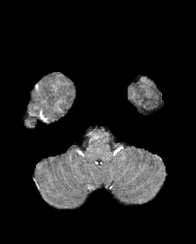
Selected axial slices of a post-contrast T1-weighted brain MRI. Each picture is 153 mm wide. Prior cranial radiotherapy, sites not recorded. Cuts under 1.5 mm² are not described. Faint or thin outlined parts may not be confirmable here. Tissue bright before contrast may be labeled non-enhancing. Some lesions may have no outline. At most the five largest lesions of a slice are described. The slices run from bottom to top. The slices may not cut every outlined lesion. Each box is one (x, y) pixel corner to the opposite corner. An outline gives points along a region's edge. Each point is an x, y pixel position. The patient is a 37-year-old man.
Slice 1: No metastasis is outlined at this level.
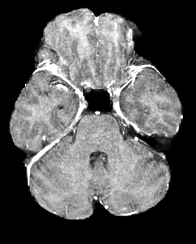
Slice 2: Enhancing metastasis in the left cerebellar hemisphere, 4 mm.
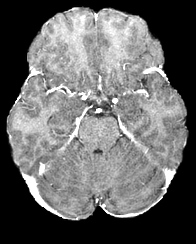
Slice 3: Enhancing metastasis near the tentorium on the right, 3 mm.
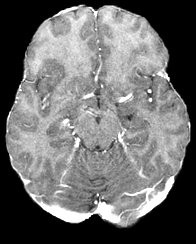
Slice 4: No lesion marked on this slice.
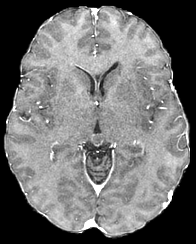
Slice 5: Enhancing nodule in the posterior fossa, near the midline, 6 × 3 mm.
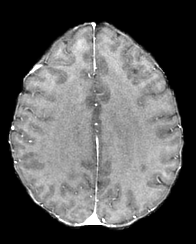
Slice 6: No metastasis is outlined at this level.
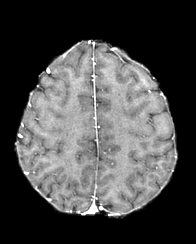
Slice 7: No metastasis is outlined at this level.
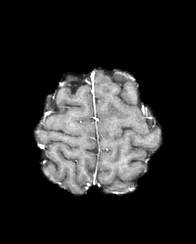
Slice 8: No metastasis is outlined at this level.
Number of metastases: three; total tumor volume 0.06 mL. The largest by volume lies in the posterior fossa, near the midline and measures 6 × 3 mm.